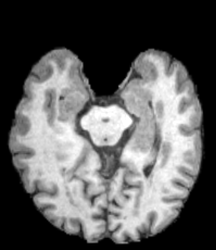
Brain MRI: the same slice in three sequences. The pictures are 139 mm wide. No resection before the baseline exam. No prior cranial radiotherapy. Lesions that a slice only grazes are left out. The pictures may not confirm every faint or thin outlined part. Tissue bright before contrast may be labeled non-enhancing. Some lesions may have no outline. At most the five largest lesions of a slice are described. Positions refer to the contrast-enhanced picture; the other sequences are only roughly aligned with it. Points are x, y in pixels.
Pre-contrast T1-weighted image.
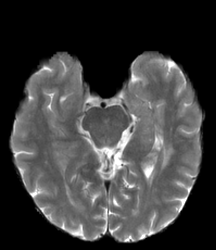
T2-weighted image.
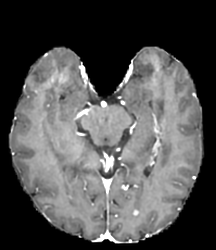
Contrast-enhanced T1-weighted image.
Findings: In the left parieto-occipital region there is an enhancing lesion, 5 × 4 mm. In the picture: (136, 212).
Impression: Metastasis in the left parieto-occipital region.